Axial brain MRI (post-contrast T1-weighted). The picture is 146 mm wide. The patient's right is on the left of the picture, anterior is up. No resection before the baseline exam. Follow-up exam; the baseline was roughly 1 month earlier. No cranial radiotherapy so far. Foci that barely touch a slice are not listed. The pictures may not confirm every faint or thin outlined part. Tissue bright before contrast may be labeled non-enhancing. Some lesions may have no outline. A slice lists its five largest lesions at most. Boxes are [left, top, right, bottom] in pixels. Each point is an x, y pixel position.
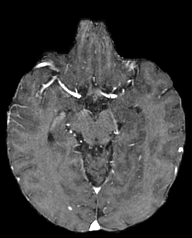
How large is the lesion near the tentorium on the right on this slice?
About 5 × 4 mm.
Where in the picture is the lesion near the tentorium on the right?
Box [67, 206, 73, 212].
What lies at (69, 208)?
There is a metastatic lesion near the tentorium on the right, measuring 5 × 4 mm. It has a part labeled non-enhancing.